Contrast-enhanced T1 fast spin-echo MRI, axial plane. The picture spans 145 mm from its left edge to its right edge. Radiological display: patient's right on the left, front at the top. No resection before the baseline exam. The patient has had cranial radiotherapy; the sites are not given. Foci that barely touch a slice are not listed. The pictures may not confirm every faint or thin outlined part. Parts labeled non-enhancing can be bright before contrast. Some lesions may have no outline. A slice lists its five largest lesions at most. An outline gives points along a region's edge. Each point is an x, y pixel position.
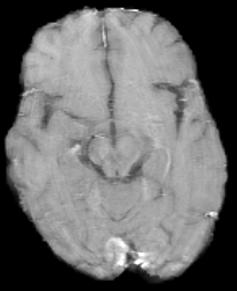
Findings: A metastasis, 15 × 12 mm, lies near the tentorium on the right. Its center does not enhance. In the picture: outline (111, 236) (122, 236) (126, 238) (127, 243) (129, 245) (129, 251) (125, 256) (116, 255) (108, 247) (108, 240) (111, 238).
Impression: Enhancing lesion near the tentorium on the right.